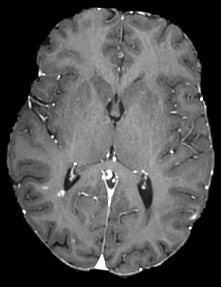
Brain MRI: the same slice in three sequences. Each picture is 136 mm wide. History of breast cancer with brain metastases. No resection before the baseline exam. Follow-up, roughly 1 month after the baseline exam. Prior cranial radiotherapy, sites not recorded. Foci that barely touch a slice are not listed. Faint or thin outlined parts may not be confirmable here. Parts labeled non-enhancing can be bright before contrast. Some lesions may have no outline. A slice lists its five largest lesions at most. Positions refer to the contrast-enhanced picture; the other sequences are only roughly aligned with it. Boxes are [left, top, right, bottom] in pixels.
Contrast-enhanced T1-weighted image.
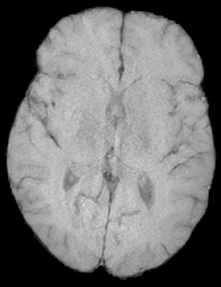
Pre-contrast T1-weighted image.
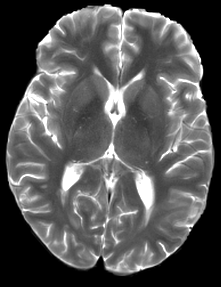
T2-weighted image.
Five metastases lie at this level. In the right temporal lobe there is a metastasis, 4 mm. Position: box [42, 186, 48, 189]. In the right cerebral hemisphere there is an enhancing metastasis, 6 × 5 mm. T2/FLAIR-bright signal of 9 × 4 mm, in keeping with edema, is outlined beside it. Location in the picture: box [57, 189, 66, 197]. There is an enhancing metastasis in the right parieto-occipital region, measuring 3 mm. In the picture: box [72, 239, 75, 243]. An enhancing lesion, 2 mm, lies near the midline. Position: box [108, 98, 111, 101]. In the left temporoparietal region there is a metastasis, 10 × 4 mm. Bright T2/FLAIR signal (edema or treatment change) of 18 × 10 mm surrounds it. In the picture: box [189, 206, 199, 220].